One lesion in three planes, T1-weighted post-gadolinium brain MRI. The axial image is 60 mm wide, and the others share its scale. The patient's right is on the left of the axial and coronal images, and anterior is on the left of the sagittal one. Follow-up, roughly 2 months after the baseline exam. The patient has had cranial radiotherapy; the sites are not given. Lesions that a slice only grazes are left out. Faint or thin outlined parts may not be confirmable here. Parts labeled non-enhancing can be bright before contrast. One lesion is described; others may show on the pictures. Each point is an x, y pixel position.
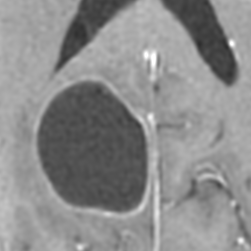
Axial: 38 × 30 mm, faint, (94, 151).
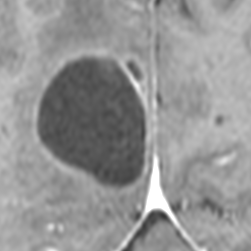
Coronal: 36 × 33 mm, faint, (93, 121).
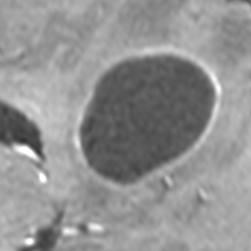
Sagittal: 40 × 32 mm, faint, (147, 111).
{"lesion": "largely non-enhancing lesion in the right parieto-occipital region", "size": "38 × 30 mm axial, 36 mm high, 19 mL", "non-enhancing core": "65%"}